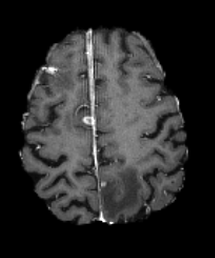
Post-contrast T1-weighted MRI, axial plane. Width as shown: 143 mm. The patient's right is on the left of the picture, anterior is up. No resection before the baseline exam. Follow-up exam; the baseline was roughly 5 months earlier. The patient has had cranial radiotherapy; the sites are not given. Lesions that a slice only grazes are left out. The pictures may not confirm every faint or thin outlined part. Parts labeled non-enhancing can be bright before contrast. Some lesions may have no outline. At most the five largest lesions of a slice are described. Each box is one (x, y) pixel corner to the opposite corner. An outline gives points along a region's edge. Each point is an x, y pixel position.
{"lesions on this slice": 3, "lesion 1": "enhancing lesion in the right frontal lobe, 10 × 8 mm; outline 50,64 60,68 54,75 45,71", "lesion 2": "enhancing lesion in the paramedian frontal region, 9 × 6 mm; outline 84,116 94,117 94,124 84,124 81,121", "lesion 3": "enhancing metastasis in the left parietal lobe, 5 mm; box (101, 182) to (107, 187)"}